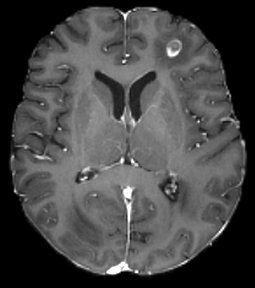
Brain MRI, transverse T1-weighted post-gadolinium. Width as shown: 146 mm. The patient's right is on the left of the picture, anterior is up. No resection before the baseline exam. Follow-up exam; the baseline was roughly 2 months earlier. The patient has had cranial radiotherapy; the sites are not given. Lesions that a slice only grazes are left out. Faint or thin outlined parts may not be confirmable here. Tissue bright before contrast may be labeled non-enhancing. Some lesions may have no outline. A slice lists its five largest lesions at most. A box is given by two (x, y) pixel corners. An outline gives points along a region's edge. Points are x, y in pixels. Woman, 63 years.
- A lesion, 2 mm, lies in the left frontal lobe. It is faint on this slice. Location in the picture: box (158, 57)-(161, 60).
- A metastatic lesion in the left frontal lobe measures 12 × 9 mm. Its center does not enhance. Position: outline (171, 39) (179, 39) (182, 42) (182, 51) (174, 58) (166, 56) (166, 45).